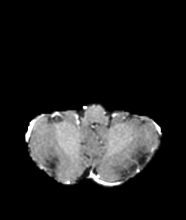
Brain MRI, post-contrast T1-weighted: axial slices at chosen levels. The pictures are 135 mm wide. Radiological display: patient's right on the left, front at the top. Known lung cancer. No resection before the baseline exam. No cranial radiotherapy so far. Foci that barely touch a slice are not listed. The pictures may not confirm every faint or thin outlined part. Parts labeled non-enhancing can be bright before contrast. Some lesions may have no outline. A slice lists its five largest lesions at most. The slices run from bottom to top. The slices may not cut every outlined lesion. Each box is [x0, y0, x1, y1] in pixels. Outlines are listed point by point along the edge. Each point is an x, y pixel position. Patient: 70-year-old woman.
Slice 1: No metastasis is outlined at this level.
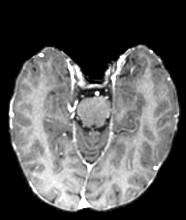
Slice 2: Plaque-like enhancing deposit near the midline, 13 mm long and up to 4 mm thick, outline 87,83 89,84 102,84 103,87 87,89 85,88 87,86.
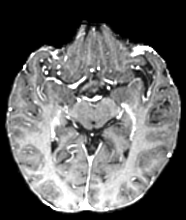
Slice 3: Enhancing nodule in the right temporal lobe, 3 mm, box [33, 101, 37, 104].
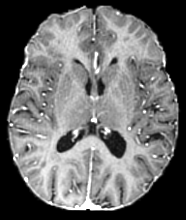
Slice 4: No lesion marked on this slice.
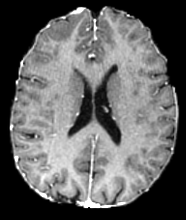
Slice 5: Sheet-like enhancing lesion over the right frontal region, 15 mm long and up to 4 mm thick, outline 78,7 85,7 85,9 78,14 74,14 66,17 70,12 76,10.
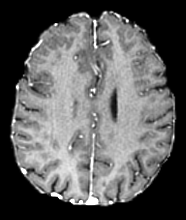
Slice 6: Thin, surface-based enhancing metastasis over the right frontal region, 11 mm long and up to 3 mm thick, outline 82,12 86,12 87,16 83,16 82,17 79,16 73,17 72,16 73,14 77,14.
The exam shows three outlined metastases, 0.48 mL in all. The largest by volume lies over the right frontal region and measures 15 × 4 mm.